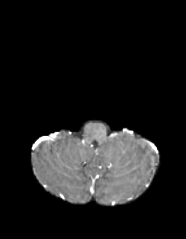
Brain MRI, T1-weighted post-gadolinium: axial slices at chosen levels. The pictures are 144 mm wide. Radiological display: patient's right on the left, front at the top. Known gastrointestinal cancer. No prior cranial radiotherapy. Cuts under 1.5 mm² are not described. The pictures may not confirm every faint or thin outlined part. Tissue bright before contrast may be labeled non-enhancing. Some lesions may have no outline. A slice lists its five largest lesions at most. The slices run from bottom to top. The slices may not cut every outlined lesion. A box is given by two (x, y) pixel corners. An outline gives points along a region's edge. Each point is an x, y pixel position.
Slice 1: No metastasis is outlined at this level.
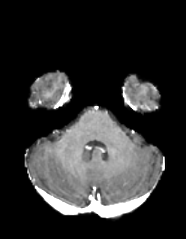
Slice 2: No metastasis recorded here.
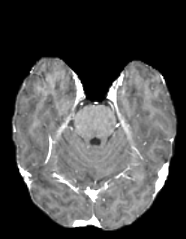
Slice 3: No metastasis recorded here.
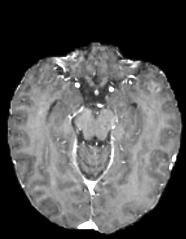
Slice 4: No metastasis recorded here.
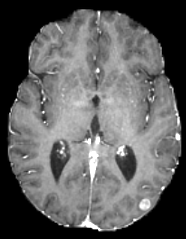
Slice 5: Metastasis in the left parieto-occipital region, 12 × 10 mm, outline (144, 198) (150, 199) (151, 202) (150, 209) (147, 211) (139, 210) (138, 207) (139, 201).
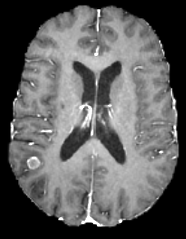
Slice 6: Enhancing metastasis in the right temporoparietal region, 12 × 11 mm, outline (30, 157) (38, 157) (42, 166) (30, 170) (25, 162).
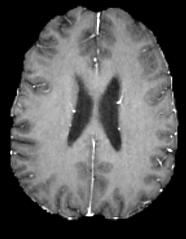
Slice 7: No metastasis recorded here.
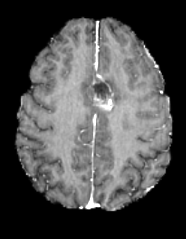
Slice 8: Enhancement along the surgical cavity in the left cerebral hemisphere, 30 mm long and up to 6 mm thick, outline (97, 74) (100, 74) (106, 82) (111, 85) (112, 91) (114, 92) (114, 97) (112, 98) (114, 106) (112, 107) (111, 111) (103, 111) (94, 105) (92, 84) (93, 78), leaving out outline (96, 78) (99, 78) (101, 82) (108, 85) (109, 91) (111, 94) (108, 97) (108, 103) (104, 105) (99, 99) (97, 99) (96, 94) (94, 93) (93, 85) (96, 83); surgical cavity in the left frontal lobe, 22 × 12 mm; outline (96, 78) (99, 78) (103, 83) (108, 85) (109, 91) (111, 94) (108, 97) (108, 103) (106, 103) (105, 105) (97, 99) (96, 94) (94, 93) (93, 85) (96, 83).
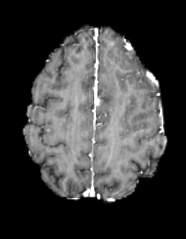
Slice 9: Lesion in the right frontoparietal region, 4 mm, box (46, 129)-(51, 132); enhancement along the surgical cavity in the left cerebral hemisphere, 16 × 8 mm in two parts, parts at outline (102, 87) (105, 88) (106, 90) (106, 99) (104, 97) (101, 97) (100, 98) (103, 100) (105, 100) (105, 102) (102, 105) (96, 106) (97, 104) (97, 97) (100, 96) (103, 92) and outline (97, 85) (99, 85) (99, 87) (97, 87); surgical cavity in the left frontal lobe, 8 × 6 mm; outline (97, 87) (102, 87) (103, 89) (102, 95) (99, 97) (97, 97).
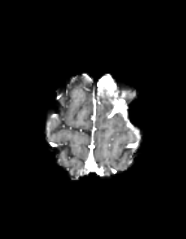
Slice 10: Faint lesion in the right frontal lobe, 2 mm, box (81, 132)-(84, 135).
Findings: Outlined metastases on these slices: four. The largest by volume lies in the right temporoparietal region and measures 12 × 11 mm. Surgical cavity in the left frontal lobe, 22 × 13 mm, with 2.2 mL of enhancing tissue at its margin.
Impression: Multiple brain metastases.